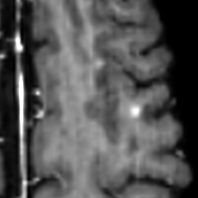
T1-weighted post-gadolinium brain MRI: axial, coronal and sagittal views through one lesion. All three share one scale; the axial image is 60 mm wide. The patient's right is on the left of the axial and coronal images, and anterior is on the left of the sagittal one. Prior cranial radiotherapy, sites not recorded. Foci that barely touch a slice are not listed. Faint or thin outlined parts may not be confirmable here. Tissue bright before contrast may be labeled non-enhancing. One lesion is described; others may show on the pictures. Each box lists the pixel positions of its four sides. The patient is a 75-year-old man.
Axial: 6 × 5 mm, box left=125, top=101, right=144, bottom=118.
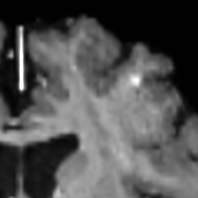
Coronal: 6 × 4 mm, box left=126, top=74, right=144, bottom=85.
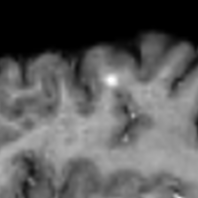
Sagittal: 5 × 5 mm, box left=102, top=74, right=118, bottom=85.
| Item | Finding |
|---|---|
| Lesion | enhancing metastasis in the left frontal lobe |
| Size | 6 × 5 mm axial, 4 mm high, 0.05 mL |